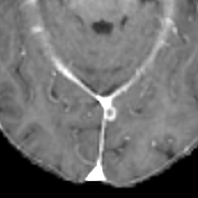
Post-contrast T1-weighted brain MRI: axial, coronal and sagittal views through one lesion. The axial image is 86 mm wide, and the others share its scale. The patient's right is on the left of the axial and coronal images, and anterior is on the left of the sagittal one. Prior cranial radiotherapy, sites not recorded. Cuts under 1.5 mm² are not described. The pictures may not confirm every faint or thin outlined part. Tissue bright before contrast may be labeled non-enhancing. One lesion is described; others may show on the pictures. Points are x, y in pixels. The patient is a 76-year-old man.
Axial: 8 × 7 mm, (110, 113).
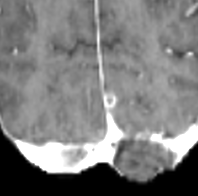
Coronal: 9 × 7 mm, (110, 99).
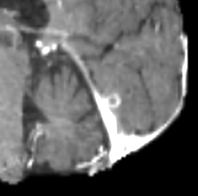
Sagittal: 9 × 8 mm, (113, 100).
Findings: There is an enhancing nodule near the midline. It measures 8 × 7 mm in the axial plane and 8 mm in total height, with a volume of 0.18 mL.